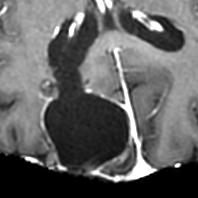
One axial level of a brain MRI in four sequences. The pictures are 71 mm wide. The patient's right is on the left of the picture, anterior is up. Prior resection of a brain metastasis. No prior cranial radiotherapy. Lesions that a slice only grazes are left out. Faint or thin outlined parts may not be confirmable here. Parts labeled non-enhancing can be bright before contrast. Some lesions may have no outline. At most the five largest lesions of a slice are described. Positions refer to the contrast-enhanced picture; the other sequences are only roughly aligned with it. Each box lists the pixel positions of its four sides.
Contrast-enhanced T1-weighted image.
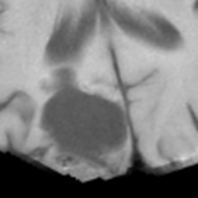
Unenhanced T1-weighted image.
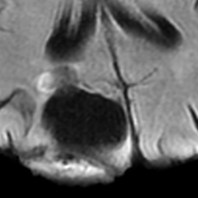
FLAIR image.
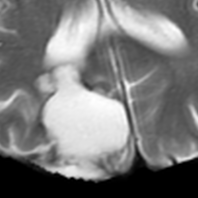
T2-weighted image.
{"cavity": "in the right parieto-occipital region, 40 × 30 mm, edema 12 × 8 mm; box left=44, top=68, right=130, bottom=171", "lesion 1": "enhancement along the surgical cavity in the right parieto-occipital region, 20 × 6 mm in three parts, touched by the same edema; parts at box left=40, top=107, right=45, bottom=118 and box left=44, top=97, right=52, bottom=106 and box left=85, top=89, right=91, bottom=93"}